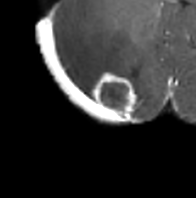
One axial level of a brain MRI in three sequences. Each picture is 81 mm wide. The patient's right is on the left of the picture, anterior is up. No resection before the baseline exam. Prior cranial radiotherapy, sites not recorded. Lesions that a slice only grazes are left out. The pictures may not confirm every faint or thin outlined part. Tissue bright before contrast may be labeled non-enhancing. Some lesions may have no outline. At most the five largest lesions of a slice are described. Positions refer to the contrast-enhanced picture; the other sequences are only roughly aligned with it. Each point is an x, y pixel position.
Contrast-enhanced T1-weighted image.
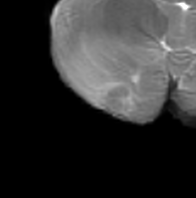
T2-weighted image.
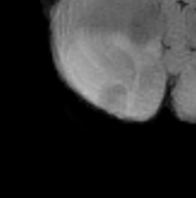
FLAIR image.
A ring-enhancing metastasis, 21 × 17 mm, lies in the right cerebellar hemisphere. It is ring-enhancing. T2/FLAIR-bright signal around it, in keeping with edema, spans 48 × 33 mm. Location in the picture: (114, 94).